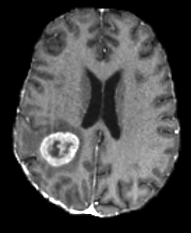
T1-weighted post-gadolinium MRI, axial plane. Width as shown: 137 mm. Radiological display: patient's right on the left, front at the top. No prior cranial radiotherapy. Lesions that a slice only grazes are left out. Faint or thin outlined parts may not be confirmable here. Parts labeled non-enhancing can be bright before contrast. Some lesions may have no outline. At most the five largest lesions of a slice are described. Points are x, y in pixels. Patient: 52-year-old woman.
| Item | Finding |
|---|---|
| Lesion 1 | metastasis in the right frontoparietal region, 30 × 25 mm, with a part labeled non-enhancing; (57, 149) |